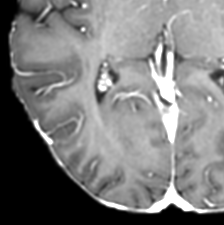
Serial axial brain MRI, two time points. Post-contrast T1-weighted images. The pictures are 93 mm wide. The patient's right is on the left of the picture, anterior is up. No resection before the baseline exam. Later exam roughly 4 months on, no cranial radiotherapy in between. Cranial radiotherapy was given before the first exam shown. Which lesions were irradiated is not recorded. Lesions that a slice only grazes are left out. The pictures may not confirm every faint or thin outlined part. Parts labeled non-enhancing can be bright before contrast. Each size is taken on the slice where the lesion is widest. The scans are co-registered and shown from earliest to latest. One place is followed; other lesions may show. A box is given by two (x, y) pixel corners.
First exam: 3 mm, 0.007 mL, faint, box (77, 141)-(82, 147).
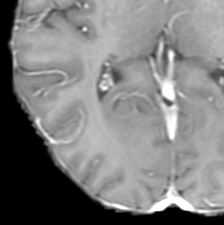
Second exam: no lesion outlined at this place.
- Target: a lesion in the right occipital lobe.
- On the second exam, it is not outlined any more (3 mm before).